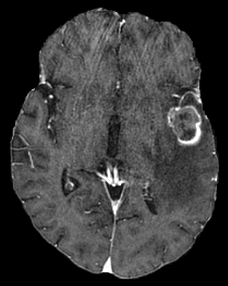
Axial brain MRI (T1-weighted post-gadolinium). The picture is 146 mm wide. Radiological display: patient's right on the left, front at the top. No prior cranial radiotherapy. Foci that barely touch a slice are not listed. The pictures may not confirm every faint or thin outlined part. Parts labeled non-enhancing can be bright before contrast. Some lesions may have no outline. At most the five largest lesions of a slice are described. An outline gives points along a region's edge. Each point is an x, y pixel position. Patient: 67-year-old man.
{"lesion 1": "centrally non-enhancing metastasis in the left cerebral hemisphere, 29 × 22 mm, rim-enhancing; outline (176, 106) (195, 106) (201, 115) (202, 135) (194, 146) (181, 146) (167, 125) (167, 112)"}